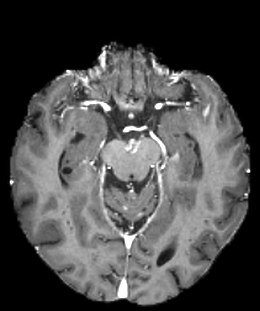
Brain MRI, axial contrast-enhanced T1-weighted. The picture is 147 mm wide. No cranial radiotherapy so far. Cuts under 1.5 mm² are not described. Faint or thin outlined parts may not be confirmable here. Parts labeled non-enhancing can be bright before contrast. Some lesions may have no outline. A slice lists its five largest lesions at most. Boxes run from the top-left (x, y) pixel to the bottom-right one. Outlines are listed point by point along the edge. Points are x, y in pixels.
- There is a sheet-like enhancing lesion over the right frontotemporal region, measuring 3 mm. It is faint on this slice. Position: box (53, 115) to (57, 120).
- A lesion in the right temporal lobe measures 9 × 3 mm in two parts. It barely stands out from the surrounding brain here. Location in the picture: parts at outline 59,100 59,104 58,105 58,107 55,107 57,104 57,102 and box (62, 95) to (67, 100).
- There is a metastasis in the posterior fossa, near the midline, measuring 3 mm. In the picture: box (123, 206) to (128, 210).
- An enhancing lesion, 10 × 9 mm, lies near the midline. In the picture: box (124, 139) to (141, 154).
- An enhancing mass, 10 × 5 mm, lies in the left temporo-insular region. Position: box (202, 103) to (211, 120).